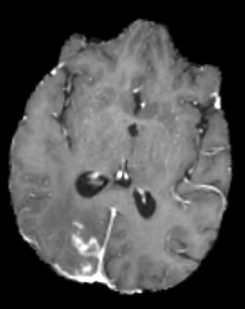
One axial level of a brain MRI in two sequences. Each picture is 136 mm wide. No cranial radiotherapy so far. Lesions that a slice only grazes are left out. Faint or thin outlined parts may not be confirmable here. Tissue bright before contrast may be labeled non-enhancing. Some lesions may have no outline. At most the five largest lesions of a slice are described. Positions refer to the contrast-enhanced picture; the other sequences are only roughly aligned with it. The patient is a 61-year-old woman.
Post-contrast T1-weighted image.
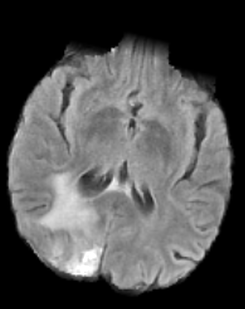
T2 FLAIR image.
- A resection cavity of 11 × 9 mm lies in the right parieto-occipital region. T2/FLAIR-bright signal of 57 × 36 mm, edema or treatment change, borders it.
- Enhancement along the surgical cavity in the right parieto-occipital region measures 33 × 19 mm in two parts. The bright signal around the cavity reaches it.